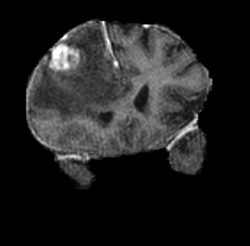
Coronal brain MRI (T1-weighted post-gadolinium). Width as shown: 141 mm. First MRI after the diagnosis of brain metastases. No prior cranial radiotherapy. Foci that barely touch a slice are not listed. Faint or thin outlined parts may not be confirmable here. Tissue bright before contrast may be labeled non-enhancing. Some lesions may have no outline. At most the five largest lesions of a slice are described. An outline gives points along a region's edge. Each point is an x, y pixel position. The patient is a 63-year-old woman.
An enhancing metastasis in the right frontal lobe measures 20 × 18 mm. It is partly non-enhancing. In the picture: outline 59,43 79,48 81,62 74,71 54,73 50,70 51,52.